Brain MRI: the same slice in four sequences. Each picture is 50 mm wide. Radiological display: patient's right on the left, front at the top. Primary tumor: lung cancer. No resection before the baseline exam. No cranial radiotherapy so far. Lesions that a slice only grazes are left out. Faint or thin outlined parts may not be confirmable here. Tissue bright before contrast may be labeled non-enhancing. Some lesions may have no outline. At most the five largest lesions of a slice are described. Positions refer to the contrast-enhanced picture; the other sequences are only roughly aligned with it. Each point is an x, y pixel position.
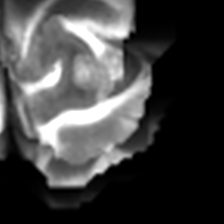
T2-weighted image.
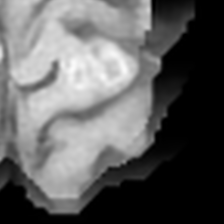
Pre-contrast T1-weighted image.
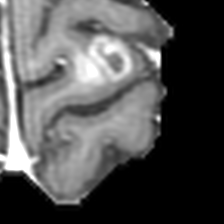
Contrast-enhanced T1-weighted image.
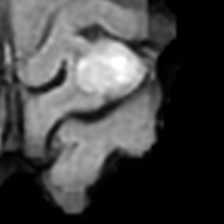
T2 FLAIR image.
A metastasis in the left frontoparietal region measures 17 × 12 mm. It has a part labeled non-enhancing. T2/FLAIR-bright signal of 13 × 5 mm, in keeping with edema, is outlined beside it. In the picture: (105, 59).